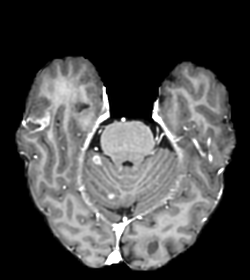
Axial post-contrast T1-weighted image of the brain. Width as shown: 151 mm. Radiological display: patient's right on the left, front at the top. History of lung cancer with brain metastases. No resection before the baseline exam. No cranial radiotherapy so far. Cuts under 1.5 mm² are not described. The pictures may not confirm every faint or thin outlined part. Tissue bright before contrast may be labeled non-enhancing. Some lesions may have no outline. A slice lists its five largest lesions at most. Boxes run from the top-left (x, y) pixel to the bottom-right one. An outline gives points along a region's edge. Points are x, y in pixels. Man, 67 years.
- In the right temporal lobe there is an enhancing lesion, 17 × 11 mm. Its center does not enhance. Position: outline 46,112 49,112 51,116 49,126 40,132 30,134 25,128 27,118 28,117 41,118.
- Near the tentorium on the right there is an enhancing metastasis, 8 × 6 mm. It has a part labeled non-enhancing. In the picture: outline 95,155 101,157 102,165 95,165 93,163 92,157.
- In the right medial cerebellum there is a metastasis, 5 mm. In the picture: box (108, 194) to (115, 200).
- There is a metastatic lesion in the left occipital lobe, measuring 11 × 8 mm. In the picture: outline 148,240 151,242 156,240 159,243 159,248 153,254 148,254 147,255 144,252 147,250 147,247 149,245 147,243.